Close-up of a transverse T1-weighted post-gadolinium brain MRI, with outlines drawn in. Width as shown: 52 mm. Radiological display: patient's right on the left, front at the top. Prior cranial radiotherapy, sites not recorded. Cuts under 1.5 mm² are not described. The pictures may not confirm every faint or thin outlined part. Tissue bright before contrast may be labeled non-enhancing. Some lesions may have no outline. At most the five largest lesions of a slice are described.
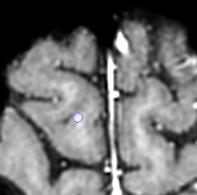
Blue: tumor.
There is an enhancing lesion in the right frontal lobe, measuring 2 mm.